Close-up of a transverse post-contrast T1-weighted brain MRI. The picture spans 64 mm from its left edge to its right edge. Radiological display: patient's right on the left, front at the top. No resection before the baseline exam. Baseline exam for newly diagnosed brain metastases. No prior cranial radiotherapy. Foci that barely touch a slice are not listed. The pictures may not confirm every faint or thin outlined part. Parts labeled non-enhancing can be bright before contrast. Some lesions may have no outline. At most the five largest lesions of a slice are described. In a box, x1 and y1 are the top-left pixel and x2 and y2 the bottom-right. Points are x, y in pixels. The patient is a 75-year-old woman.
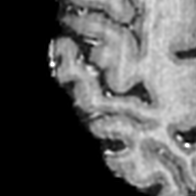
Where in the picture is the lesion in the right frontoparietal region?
Box x1=87 y1=66 x2=98 y2=77.
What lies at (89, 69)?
An enhancing metastasis in the right frontoparietal region measures 4 mm.